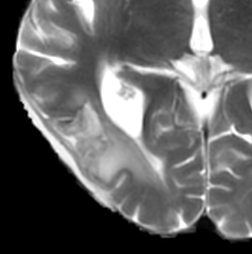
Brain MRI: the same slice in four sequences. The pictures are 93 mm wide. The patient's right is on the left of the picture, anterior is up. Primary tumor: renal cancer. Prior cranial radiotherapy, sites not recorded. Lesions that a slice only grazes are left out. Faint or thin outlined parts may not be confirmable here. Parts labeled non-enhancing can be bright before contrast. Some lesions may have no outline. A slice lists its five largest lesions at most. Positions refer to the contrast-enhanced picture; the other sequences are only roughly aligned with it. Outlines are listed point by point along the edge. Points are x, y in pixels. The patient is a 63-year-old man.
T2-weighted image.
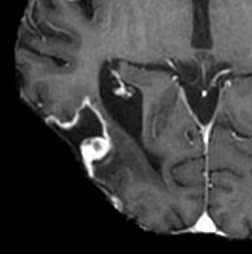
T1-weighted post-gadolinium image.
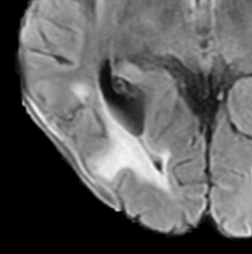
FLAIR image.
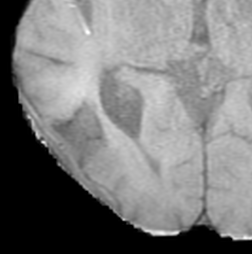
Pre-contrast T1-weighted image.
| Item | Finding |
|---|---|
| Cavity | in the right cerebral hemisphere, 20 × 16 mm, edema 53 × 27 mm; outline 87,105 102,124 104,136 102,138 88,138 76,148 51,123 55,122 66,130 70,130 78,122 79,113 |
| Lesion 1 | enhancing tissue at the cavity margin in the right cerebral hemisphere, 30 mm long and up to 9 mm thick, within the edema around the cavity; outline 85,96 98,106 98,109 108,121 113,147 102,161 94,165 94,175 91,177 81,162 79,146 88,137 103,136 102,126 92,111 86,106 79,115 79,122 71,130 64,130 55,123 47,124 45,122 47,117 54,115 61,122 66,122 |